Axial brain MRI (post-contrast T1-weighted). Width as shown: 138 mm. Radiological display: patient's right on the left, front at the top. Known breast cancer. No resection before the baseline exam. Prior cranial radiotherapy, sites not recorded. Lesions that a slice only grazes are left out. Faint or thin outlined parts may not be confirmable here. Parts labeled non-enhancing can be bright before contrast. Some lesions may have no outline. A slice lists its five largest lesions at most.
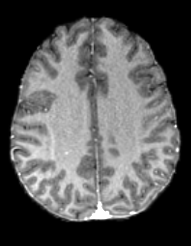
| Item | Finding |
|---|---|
| Lesion 1 | enhancing metastasis in the right parietal lobe, 3 mm |